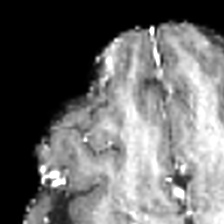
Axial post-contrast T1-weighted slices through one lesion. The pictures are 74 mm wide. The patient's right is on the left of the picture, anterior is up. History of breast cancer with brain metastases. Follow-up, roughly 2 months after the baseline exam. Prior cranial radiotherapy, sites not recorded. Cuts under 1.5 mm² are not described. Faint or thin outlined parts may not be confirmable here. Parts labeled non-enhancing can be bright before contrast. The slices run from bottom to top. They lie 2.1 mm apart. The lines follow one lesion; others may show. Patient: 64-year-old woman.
Slice 1: the lesion has no outline here.
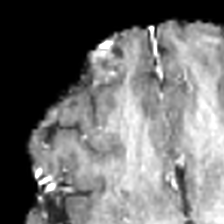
Slice 2: 12 × 10 mm, with a non-enhancing core.
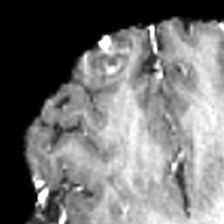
Slice 3: 17 × 13 mm, with a non-enhancing core.
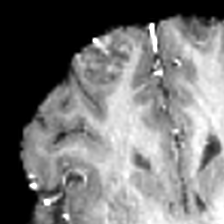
Slice 4: 20 × 16 mm, with a non-enhancing core.
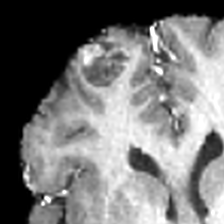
Slice 5: 20 × 16 mm, with a non-enhancing core.
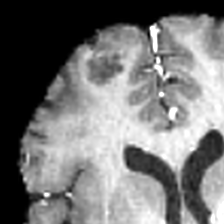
Slice 6: 19 × 15 mm, with a non-enhancing core.
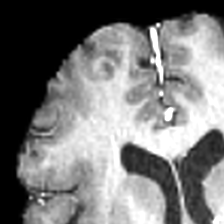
Slice 7: 16 × 12 mm, with a non-enhancing core.
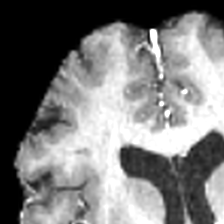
Slice 8: the lesion has no outline here.
There is a ring-enhancing metastasis in the right frontal lobe. It measures 20 × 16 mm in the axial plane and 14 mm in total height, with a volume of 2.1 mL. The non-enhancing core makes up 48% of its volume.